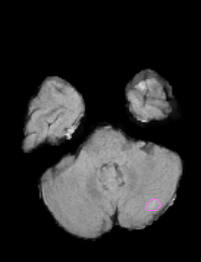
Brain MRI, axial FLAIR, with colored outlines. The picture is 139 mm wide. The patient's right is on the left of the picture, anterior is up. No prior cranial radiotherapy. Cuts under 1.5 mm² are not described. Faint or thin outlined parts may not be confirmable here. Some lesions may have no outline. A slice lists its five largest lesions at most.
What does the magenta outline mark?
Edema, covering 0.5 cm² of this slice.